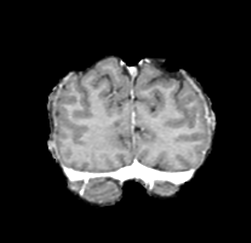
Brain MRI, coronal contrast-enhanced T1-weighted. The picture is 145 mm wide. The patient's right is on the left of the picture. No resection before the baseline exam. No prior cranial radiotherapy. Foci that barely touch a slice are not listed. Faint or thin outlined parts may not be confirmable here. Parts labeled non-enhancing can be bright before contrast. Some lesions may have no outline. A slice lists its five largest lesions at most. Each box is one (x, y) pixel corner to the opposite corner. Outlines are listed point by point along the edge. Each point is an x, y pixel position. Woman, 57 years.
Two lesions are outlined on this slice. A plaque-like enhancing deposit over the right parieto-occipital region measures 32 mm from end to end in two parts. Location in the picture: parts at outline 70,73 73,73 69,79 69,81 63,85 61,93 57,99 57,106 54,107 53,106 54,96 57,94 59,89 59,84 62,83 63,79 and box (54, 118) to (58, 126). A thin, surface-based enhancing metastasis, 30 mm from end to end in two parts, lies over the left parieto-occipital region. In the picture: parts at outline 191,82 196,84 196,85 201,91 203,96 205,98 204,101 199,98 199,94 195,90 193,89 and outline 204,102 208,106 208,115 210,117 214,115 215,117 214,128 211,126 207,126 205,119 205,109 203,106.